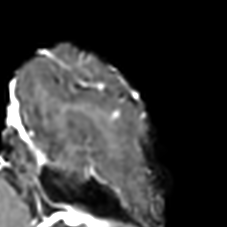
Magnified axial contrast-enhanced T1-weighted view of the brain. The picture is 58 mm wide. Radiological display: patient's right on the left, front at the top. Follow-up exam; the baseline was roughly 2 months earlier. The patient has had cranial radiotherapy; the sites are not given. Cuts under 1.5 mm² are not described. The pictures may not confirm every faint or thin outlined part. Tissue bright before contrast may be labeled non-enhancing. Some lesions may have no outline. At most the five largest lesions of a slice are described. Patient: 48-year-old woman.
{"lesion 1": "enhancing metastasis in the left temporal lobe, 3 mm"}